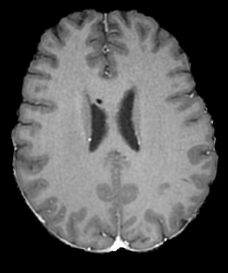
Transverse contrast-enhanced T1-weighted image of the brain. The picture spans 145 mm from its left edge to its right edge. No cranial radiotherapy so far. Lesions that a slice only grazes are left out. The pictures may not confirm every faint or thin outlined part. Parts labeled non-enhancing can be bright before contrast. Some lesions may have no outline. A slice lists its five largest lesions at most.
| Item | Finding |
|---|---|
| Outlined lesions | 2 |
| Lesion 1 | plaque-like enhancing deposit over the right parieto-occipital region, 50 mm from end to end in two parts |
| Lesion 2 | plaque-like enhancing deposit over the left parieto-occipital region, 61 mm from end to end in four parts |